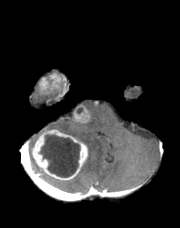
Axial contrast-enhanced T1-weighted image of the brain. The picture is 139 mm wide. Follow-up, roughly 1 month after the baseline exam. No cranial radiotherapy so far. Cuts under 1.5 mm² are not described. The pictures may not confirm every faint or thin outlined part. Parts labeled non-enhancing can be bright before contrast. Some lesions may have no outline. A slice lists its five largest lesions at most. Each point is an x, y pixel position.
Three lesions are outlined on this slice. A ring-enhancing metastasis, 44 × 39 mm, lies in the right posterior fossa. A rim of enhancement surrounds a non-enhancing core. Location in the picture: (61, 156). There is a lesion in the right temporal lobe, measuring 17 × 11 mm. Location in the picture: (44, 84). There is a metastasis in the right side of the brainstem, measuring 15 × 13 mm. A non-enhancing core lies within it. Position: (81, 114).